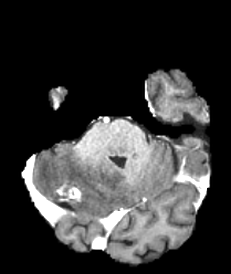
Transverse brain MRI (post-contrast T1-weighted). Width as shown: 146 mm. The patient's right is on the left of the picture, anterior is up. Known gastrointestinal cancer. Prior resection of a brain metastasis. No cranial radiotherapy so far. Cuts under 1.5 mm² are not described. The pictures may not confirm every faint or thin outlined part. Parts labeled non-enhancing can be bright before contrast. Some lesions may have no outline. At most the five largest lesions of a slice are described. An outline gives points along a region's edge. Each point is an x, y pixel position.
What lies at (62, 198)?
Near the tentorium on the right there is enhancing tissue at the cavity margin, 10 mm long and up to 4 mm thick.
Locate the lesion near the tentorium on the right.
Outline (58, 189) (61, 195) (65, 196) (66, 198) (67, 197) (70, 197) (67, 201) (67, 202) (60, 202) (59, 201) (59, 198) (60, 197) (59, 196) (56, 194) (56, 190).
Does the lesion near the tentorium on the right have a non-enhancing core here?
No non-enhancing core is outlined in it.